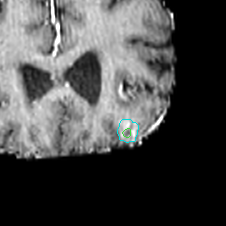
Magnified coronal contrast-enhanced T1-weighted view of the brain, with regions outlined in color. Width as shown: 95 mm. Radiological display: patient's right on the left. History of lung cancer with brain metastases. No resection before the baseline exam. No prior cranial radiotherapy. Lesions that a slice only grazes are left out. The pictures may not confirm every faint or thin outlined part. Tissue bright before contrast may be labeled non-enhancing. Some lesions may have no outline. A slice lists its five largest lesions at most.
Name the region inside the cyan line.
There is an enhancing lesion in the left frontal lobe, measuring 10 × 10 mm. A non-enhancing core lies within it.
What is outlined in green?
The non-enhancing core, 4 mm.